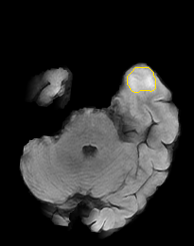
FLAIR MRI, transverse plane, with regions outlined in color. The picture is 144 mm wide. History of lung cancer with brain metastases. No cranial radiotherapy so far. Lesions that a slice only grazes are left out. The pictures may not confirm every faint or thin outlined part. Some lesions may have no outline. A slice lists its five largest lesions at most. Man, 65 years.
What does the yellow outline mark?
Edema, covering 2.9 cm² of this slice.